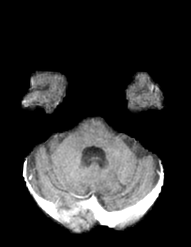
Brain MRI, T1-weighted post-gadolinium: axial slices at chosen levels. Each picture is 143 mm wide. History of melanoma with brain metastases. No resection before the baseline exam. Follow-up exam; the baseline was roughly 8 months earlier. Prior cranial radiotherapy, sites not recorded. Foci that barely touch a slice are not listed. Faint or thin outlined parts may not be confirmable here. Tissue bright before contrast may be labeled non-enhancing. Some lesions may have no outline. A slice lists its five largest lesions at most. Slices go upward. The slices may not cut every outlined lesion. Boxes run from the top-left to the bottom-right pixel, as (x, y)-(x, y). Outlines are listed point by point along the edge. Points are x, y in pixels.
Slice 1: No metastasis is outlined at this level.
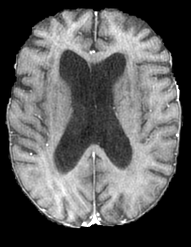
Slice 2: Sheet-like enhancing lesion over the left frontal region, 8 × 2 mm, box (177, 87)-(179, 97).
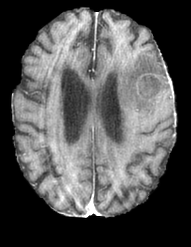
Slice 3: Plaque-like enhancing deposit over the left frontal region, 59 mm from end to end in three parts, parts at box (135, 72)-(163, 102) and box (160, 55)-(162, 57) and outline (162, 59) (165, 61) (165, 65) (167, 67) (167, 69) (168, 70) (168, 73) (170, 76) (170, 78) (172, 80) (172, 84) (174, 88) (174, 96) (175, 97) (175, 100) (174, 101) (174, 103) (175, 104) (175, 110) (176, 111) (176, 122) (175, 116) (173, 114) (173, 98) (172, 97) (172, 89) (170, 86) (170, 84) (168, 82) (168, 79) (167, 78) (167, 74) (165, 71) (165, 68) (163, 65) (163, 62).
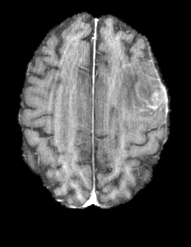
Slice 4: Plaque-like enhancing deposit over the left frontal region, 54 mm from end to end in two parts, parts at box (135, 59)-(168, 113) and outline (149, 43) (150, 50) (152, 53) (152, 58) (149, 56) (150, 53) (148, 49) (149, 48) (147, 47).
A single metastasis is outlined over the left frontal region: 59 × 28 mm, 11 mL.